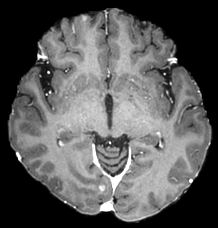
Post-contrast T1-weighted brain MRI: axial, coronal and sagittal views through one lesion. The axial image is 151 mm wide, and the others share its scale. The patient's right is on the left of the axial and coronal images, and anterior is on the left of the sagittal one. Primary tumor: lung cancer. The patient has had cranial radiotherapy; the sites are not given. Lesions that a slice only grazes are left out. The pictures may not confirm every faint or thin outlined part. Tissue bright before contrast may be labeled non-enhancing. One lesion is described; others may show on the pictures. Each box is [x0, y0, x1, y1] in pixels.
Axial: 5 mm, box [99, 185, 105, 191].
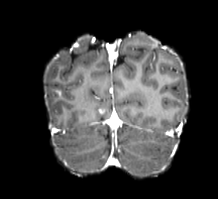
Coronal: 5 × 5 mm, box [98, 108, 105, 115].
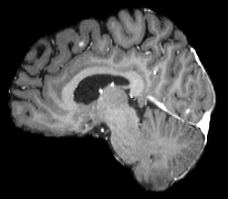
Sagittal: 6 × 4 mm, box [185, 108, 191, 115].
There is an enhancing lesion near the tentorium on the right. It measures 5 mm in the axial plane and 5 mm in total height, with a volume of 0.06 mL.